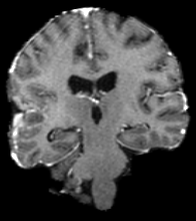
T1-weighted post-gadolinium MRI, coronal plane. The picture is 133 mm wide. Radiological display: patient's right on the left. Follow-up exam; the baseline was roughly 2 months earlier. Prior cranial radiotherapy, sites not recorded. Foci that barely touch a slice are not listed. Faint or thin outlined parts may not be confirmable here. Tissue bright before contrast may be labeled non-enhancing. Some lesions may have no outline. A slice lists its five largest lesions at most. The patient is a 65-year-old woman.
- There is a surgical cavity in the right temporoparietal region, 30 × 25 mm on this slice.
- In the right temporal lobe there is enhancing tissue at the cavity margin, 9 × 5 mm.
- In the right temporoparietal region there is enhancing tissue at the cavity margin, 6 × 3 mm.